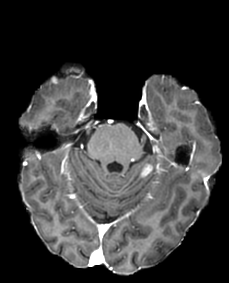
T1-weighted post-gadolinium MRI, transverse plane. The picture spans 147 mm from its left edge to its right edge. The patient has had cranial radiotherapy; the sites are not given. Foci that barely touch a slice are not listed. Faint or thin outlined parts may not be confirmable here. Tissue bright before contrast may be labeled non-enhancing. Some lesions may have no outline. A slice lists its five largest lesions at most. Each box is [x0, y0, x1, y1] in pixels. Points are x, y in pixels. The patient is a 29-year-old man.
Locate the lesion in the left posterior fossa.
Box [130, 158, 136, 161].
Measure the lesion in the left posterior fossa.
About 4 mm.
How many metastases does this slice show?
Two: 4 mm in the left posterior fossa and 11 × 7 mm near the tentorium on the left.